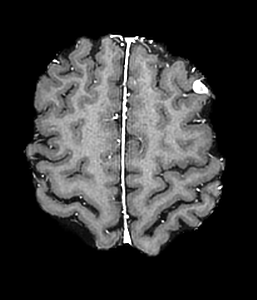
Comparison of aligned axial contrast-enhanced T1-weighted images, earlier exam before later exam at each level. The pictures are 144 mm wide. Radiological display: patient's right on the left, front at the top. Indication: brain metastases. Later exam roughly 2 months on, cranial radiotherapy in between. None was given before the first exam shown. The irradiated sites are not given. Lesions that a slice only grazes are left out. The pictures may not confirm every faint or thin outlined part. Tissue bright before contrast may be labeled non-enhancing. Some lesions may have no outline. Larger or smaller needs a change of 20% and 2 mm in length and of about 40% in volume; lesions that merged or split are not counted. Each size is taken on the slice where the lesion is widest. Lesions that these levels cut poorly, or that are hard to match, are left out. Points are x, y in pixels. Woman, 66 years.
Level 1, earlier: no lesion outlined.
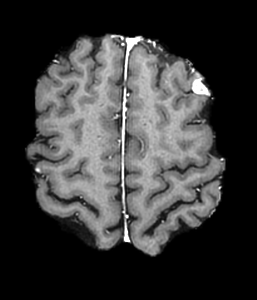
Level 1, later: the lesion in the right frontoparietal region is new, measuring 4 mm, (37, 170).
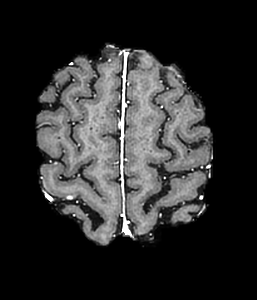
Level 2, earlier: lesion in the right frontoparietal region, 4 mm, (70, 197).
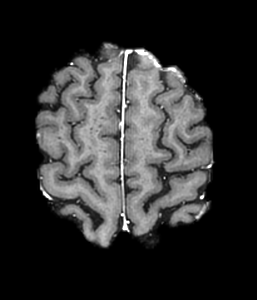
Level 2, later: the lesion in the right frontal region was not there before and measures 3 mm, (37, 134); the lesion in the right frontoparietal region is not outlined any more (4 mm before).
- Among the lesions described: two new and one no longer outlined.